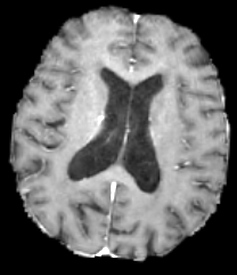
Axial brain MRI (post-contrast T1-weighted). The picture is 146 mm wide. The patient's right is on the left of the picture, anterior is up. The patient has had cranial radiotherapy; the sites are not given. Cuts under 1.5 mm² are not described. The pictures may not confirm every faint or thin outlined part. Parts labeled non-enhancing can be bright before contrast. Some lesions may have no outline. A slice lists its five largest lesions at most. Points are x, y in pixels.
Findings: An enhancing metastasis, 6 × 4 mm, lies in the right temporoparietal region. Position: (24, 190).
Impression: Enhancing nodule in the right temporoparietal region.